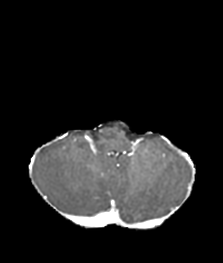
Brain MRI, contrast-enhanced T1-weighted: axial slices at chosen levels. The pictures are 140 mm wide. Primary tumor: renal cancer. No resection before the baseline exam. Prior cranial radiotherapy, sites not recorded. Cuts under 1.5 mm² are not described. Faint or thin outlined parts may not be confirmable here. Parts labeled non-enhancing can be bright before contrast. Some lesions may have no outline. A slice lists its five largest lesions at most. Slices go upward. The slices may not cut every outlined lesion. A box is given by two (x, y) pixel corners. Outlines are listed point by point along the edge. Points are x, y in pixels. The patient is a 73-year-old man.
Slice 1: No metastasis recorded here.
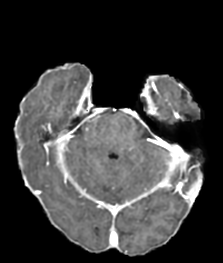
Slice 2: No lesion marked on this slice.
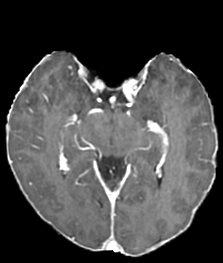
Slice 3: Enhancing nodule in the left cerebral hemisphere, 11 × 7 mm, box (146, 120)-(161, 134).
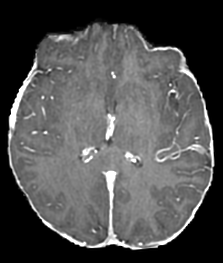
Slice 4: No lesion marked on this slice.
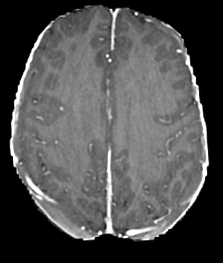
Slice 5: No metastasis is outlined at this level.
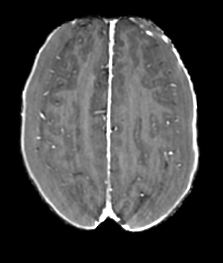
Slice 6: Poorly enhancing lesion in the right frontal lobe, 3 mm, box (92, 76)-(97, 80).
Number of metastases: two; total tumor volume 0.17 mL. The largest by volume lies in the left cerebral hemisphere and measures 11 × 7 mm.